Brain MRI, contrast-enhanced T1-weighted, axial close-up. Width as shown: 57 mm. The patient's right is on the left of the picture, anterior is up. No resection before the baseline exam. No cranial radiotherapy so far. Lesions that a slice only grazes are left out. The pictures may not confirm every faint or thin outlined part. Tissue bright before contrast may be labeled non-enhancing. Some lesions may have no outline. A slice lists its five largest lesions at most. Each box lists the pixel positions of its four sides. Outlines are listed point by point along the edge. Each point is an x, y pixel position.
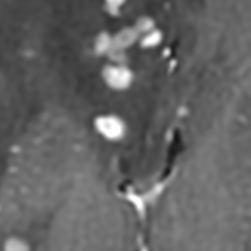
Findings: There is an enhancing lesion in the right subinsular region, measuring 5 × 3 mm in the part shown. Position: outline (11, 237) (28, 250) (4, 250). An enhancing lesion, 2 mm, lies in the right deep gray matter. In the picture: box left=11, top=146, right=21, bottom=155. There is an enhancing mass near the midline, measuring 21 × 16 mm in two parts in the part shown. Position: parts at outline (146, 17) (161, 33) (161, 41) (157, 48) (144, 48) (139, 35) (131, 47) (117, 52) (124, 55) (134, 74) (132, 83) (117, 91) (104, 82) (103, 68) (118, 62) (105, 54) (94, 53) (97, 37) (103, 32) (111, 35) (125, 32) and outline (107, 0) (127, 0) (119, 7) (117, 17) (112, 16). There is an enhancing nodule in the right cerebral hemisphere, measuring 8 × 6 mm. Location in the picture: outline (99, 115) (118, 116) (125, 127) (124, 136) (120, 140) (105, 140) (95, 125).
Impression: Multiple brain metastases.